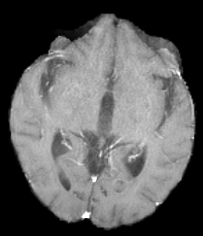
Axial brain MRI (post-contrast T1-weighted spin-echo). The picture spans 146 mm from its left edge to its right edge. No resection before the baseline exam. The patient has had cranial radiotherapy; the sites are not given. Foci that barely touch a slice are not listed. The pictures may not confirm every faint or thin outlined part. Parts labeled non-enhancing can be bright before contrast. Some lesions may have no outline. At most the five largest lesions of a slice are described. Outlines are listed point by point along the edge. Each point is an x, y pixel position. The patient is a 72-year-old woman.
- A lesion, 11 × 6 mm, lies in the right parieto-occipital region. In the picture: outline 81,151 85,151 85,155 82,157 82,158 84,161 83,162 84,166 81,166 79,163 76,163 76,159 78,158 79,153.